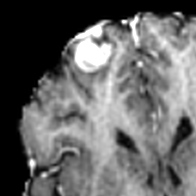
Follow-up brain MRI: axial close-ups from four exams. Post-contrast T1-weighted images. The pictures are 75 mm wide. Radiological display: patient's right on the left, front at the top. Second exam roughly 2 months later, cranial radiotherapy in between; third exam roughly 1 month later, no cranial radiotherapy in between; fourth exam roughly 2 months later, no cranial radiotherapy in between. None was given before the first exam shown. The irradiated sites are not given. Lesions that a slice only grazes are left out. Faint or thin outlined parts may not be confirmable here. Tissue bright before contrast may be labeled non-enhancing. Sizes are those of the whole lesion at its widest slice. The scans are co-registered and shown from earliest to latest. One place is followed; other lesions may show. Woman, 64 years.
First exam: 23 × 17 mm, 1.6 mL.
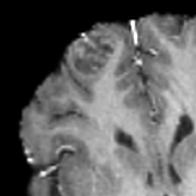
Second exam: 21 × 16 mm, 2.1 mL.
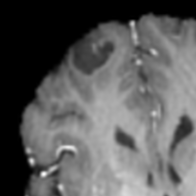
Third exam: 20 × 15 mm, 2.2 mL, faint.
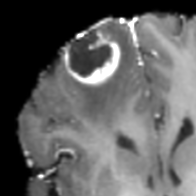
Fourth exam: 24 × 20 mm, 4.0 mL.
{"lesion": "metastasis in the right frontal lobe", "second exam": "measures 21 mm against 23 mm before (volume 1.6 to 2.1 mL)", "third exam": "measures 20 mm against 21 mm before (volume 2.1 to 2.2 mL)", "fourth exam": "measures 24 mm, previously 20 mm (volume 2.2 to 4.0 mL)"}